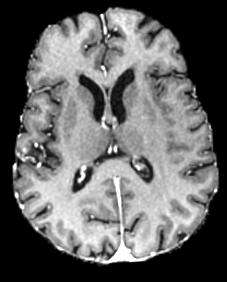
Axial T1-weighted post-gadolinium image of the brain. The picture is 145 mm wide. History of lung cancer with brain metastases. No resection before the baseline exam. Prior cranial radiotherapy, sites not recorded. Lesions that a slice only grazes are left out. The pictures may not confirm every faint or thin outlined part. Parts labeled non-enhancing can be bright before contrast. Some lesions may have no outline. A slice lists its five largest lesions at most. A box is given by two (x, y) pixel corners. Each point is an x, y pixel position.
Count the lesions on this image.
One: 4 mm in the right temporoparietal region.
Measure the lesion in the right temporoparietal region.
About 4 mm.